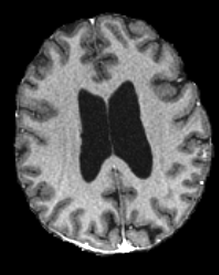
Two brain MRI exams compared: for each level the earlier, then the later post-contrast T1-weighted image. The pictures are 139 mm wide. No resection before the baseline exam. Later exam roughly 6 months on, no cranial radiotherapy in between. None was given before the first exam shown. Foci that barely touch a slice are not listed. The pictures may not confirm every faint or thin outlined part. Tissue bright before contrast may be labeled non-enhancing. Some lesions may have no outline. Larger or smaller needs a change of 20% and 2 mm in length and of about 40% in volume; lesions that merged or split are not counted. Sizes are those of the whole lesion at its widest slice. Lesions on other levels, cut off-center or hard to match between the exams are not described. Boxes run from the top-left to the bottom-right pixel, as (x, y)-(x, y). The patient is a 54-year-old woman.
Level 1, earlier: lesion in the left parietal lobe, 6 mm, box (202, 150)-(207, 158).
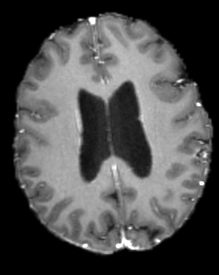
Level 1, later: the lesion in the left parietal lobe is about the same size (6 and 5 mm), box (202, 151)-(208, 159).
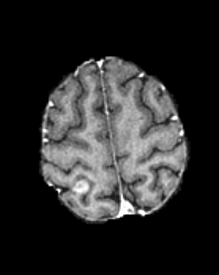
Level 2, earlier: lesion in the right parietal lobe, 16 mm, box (72, 181)-(90, 195).
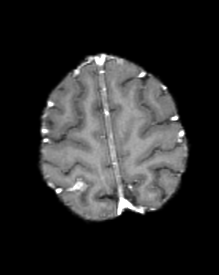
Level 2, later: the lesion in the right parietal lobe measures 14 mm, previously 16 mm (volume 0.74 to 0.65 mL), box (65, 182)-(87, 191).
Among the lesions described: one stable.